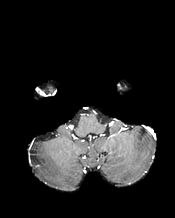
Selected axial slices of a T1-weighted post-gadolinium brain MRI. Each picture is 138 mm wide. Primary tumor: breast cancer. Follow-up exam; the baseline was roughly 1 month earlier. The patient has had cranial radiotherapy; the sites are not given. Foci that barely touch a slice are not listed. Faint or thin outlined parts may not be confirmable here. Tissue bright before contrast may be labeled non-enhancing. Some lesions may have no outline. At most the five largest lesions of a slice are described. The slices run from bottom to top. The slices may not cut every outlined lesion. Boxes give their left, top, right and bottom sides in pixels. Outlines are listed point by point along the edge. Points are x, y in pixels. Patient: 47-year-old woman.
Slice 1: Metastasis in the right cerebellar hemisphere, 4 mm.
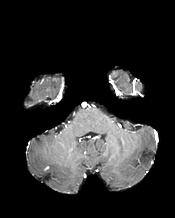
Slice 2: Enhancing nodule in the right cerebellar hemisphere, 5 × 3 mm.
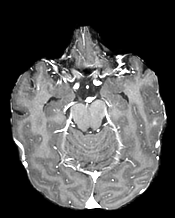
Slice 3: Enhancing lesion in the left temporal lobe, 5 mm.
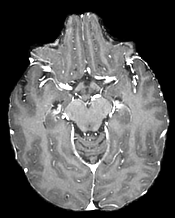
Slice 4: No lesion marked on this slice.
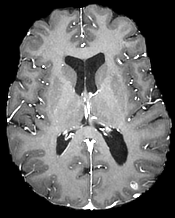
Slice 5: Enhancing lesion in the left parieto-occipital region, 9 × 7 mm.
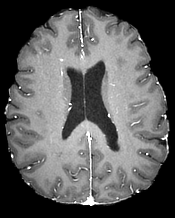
Slice 6: Enhancing nodule in the right frontal lobe, 4 mm.
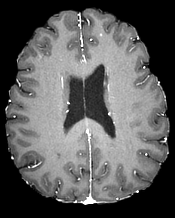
Slice 7: Enhancing metastasis in the left frontal lobe, 3 mm.
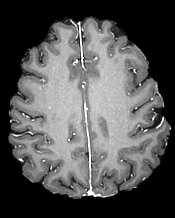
Slice 8: Faint lesion in the right frontal lobe, 2 mm, box left=48, top=107, right=51, bottom=109; faint lesion in the right frontal lobe, 2 mm, box left=53, top=67, right=55, bottom=69; lesion in the left frontal lobe, 2 mm, box left=123, top=55, right=125, bottom=57.
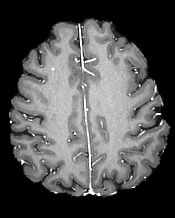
Slice 9: Metastasis in the right frontal lobe, 3 mm.
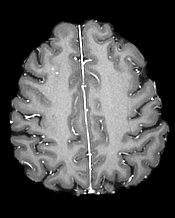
Slice 10: Enhancing nodule in the right frontal lobe, 2 mm; enhancing lesion in the right frontal lobe, 3 mm.
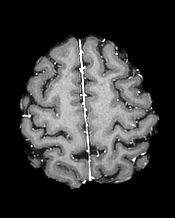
Slice 11: Enhancing nodule in the left frontoparietal region, 3 mm.
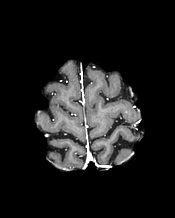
Slice 12: Lesion in the left frontal lobe, 2 mm, box left=111, top=95, right=113, bottom=98; enhancing lesion in the left frontal lobe, 2 mm.
- Outlined metastases on these slices: 13.
- The largest by volume, 9 × 7 mm, is in the left parieto-occipital region.